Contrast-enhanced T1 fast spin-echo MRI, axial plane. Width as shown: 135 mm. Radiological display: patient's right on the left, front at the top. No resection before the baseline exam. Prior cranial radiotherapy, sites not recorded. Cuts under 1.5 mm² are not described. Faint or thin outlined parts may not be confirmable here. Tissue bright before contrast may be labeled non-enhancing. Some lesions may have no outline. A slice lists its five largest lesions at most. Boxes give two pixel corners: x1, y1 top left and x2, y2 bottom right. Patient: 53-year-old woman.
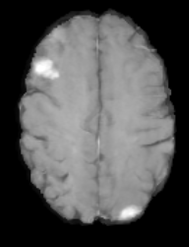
- An enhancing lesion in the right frontal lobe measures 19 × 11 mm. Location in the picture: box x1=36 y1=63 x2=60 y2=80.
- A lesion, 2 mm, lies in the right frontal lobe. It barely stands out from the surrounding brain here. In the picture: box x1=53 y1=37 x2=54 y2=40.
- There is a lesion in the right frontoparietal region, measuring 5 × 3 mm. It is faint on this slice. In the picture: box x1=73 y1=148 x2=76 y2=155.
- There is an enhancing lesion in the left parieto-occipital region, measuring 20 × 12 mm. Position: box x1=118 y1=204 x2=144 y2=223.